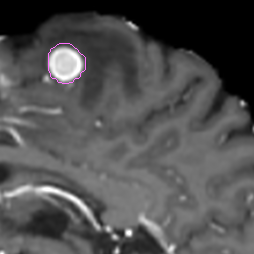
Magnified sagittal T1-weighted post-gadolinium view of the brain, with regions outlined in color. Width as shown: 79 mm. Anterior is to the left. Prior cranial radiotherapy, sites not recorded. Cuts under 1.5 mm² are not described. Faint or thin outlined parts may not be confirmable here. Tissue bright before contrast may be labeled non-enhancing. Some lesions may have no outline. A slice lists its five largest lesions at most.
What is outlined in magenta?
There is an enhancing lesion in the left frontal lobe, measuring 13 × 12 mm.